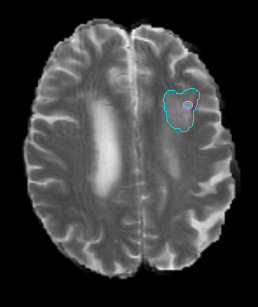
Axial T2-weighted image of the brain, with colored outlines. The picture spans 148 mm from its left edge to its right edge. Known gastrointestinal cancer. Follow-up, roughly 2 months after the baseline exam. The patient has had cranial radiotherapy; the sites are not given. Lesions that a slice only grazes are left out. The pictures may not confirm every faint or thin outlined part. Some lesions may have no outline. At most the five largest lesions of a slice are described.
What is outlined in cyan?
T2-bright signal (edema or treatment change), covering 3.5 cm² of this slice.
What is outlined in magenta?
A metastasis in the left frontal lobe measures 5 mm.